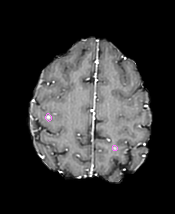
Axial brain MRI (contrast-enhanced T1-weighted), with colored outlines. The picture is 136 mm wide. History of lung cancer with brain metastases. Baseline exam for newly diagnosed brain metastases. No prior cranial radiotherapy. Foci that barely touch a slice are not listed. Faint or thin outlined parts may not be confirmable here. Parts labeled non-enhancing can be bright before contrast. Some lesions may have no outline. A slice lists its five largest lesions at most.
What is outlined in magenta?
In the right frontoparietal region there is an enhancing lesion, 6 × 4 mm. There is an enhancing metastasis in the left parietal lobe, measuring 4 mm.